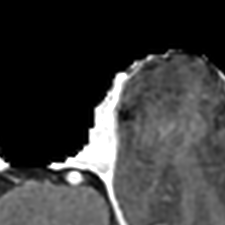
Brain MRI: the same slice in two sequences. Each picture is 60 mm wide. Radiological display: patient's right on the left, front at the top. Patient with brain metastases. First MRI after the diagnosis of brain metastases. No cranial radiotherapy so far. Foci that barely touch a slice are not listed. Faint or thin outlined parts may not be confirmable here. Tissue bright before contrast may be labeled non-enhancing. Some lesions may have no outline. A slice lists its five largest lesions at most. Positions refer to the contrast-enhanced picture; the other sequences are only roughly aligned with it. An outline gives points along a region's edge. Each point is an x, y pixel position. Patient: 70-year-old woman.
T1-weighted post-gadolinium image.
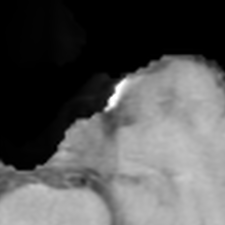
Pre-contrast T1-weighted image.
- A plaque-like enhancing deposit over the left frontotemporal region measures 32 mm long and up to 9 mm thick. Location in the picture: outline (117, 73) (125, 73) (126, 80) (121, 86) (121, 95) (116, 104) (121, 131) (112, 184) (106, 184) (83, 168) (68, 167) (53, 171) (51, 164) (74, 157) (89, 144) (89, 130) (94, 126) (94, 109) (107, 95).